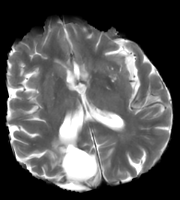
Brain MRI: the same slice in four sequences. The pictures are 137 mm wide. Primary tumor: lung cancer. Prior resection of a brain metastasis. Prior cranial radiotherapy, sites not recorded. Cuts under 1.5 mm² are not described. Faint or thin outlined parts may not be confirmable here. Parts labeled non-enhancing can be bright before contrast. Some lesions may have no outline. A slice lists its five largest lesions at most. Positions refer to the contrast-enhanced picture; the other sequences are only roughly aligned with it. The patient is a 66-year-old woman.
T2-weighted image.
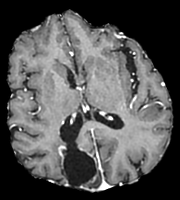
T1-weighted post-gadolinium image.
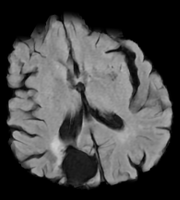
FLAIR image.
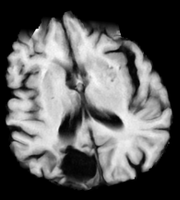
Pre-contrast T1-weighted image.
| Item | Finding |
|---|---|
| Cavity | in the right parieto-occipital region, 38 × 28 mm, edema 24 × 11 mm |
| Lesion 1 | enhancing tissue at the cavity margin in the right parieto-occipital region, 19 × 11 mm in two parts, touched by the same edema |